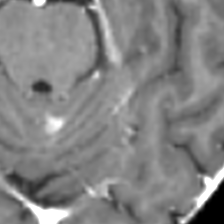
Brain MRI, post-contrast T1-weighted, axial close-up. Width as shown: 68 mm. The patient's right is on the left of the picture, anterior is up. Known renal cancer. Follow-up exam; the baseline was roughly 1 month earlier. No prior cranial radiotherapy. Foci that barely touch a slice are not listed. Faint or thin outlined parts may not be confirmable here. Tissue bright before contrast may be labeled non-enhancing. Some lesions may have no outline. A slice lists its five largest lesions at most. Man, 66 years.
- An enhancing lesion in the cerebellum near the midline measures 8 × 7 mm.